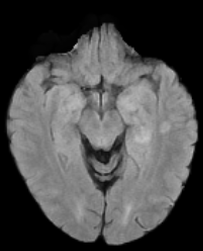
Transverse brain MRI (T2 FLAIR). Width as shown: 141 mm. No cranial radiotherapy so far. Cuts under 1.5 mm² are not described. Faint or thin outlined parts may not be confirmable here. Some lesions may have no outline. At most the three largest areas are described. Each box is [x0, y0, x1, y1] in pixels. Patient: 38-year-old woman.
Bright signal of 15 × 12 mm, in keeping with edema, lies around a 9 × 6 mm lesion in the left cerebral hemisphere. Extent of the bright signal: box [134, 126, 153, 145].